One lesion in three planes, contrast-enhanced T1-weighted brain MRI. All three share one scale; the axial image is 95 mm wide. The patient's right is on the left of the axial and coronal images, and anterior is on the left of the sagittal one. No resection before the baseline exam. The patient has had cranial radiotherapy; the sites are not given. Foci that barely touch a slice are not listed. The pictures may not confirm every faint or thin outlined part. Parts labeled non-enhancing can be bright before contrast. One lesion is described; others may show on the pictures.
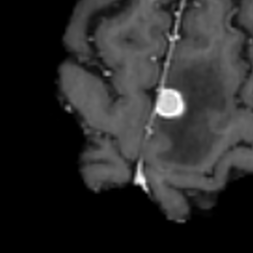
Axial: 13 × 13 mm.
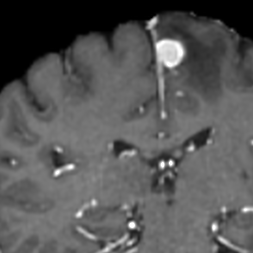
Coronal: 14 × 12 mm.
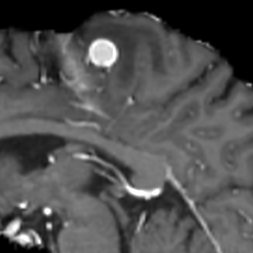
Sagittal: 14 × 13 mm.
- The images show an enhancing lesion in the left frontal lobe.
- Overall size: 13 × 13 mm axially, 13 mm craniocaudally; volume 0.86 mL.